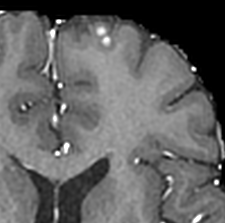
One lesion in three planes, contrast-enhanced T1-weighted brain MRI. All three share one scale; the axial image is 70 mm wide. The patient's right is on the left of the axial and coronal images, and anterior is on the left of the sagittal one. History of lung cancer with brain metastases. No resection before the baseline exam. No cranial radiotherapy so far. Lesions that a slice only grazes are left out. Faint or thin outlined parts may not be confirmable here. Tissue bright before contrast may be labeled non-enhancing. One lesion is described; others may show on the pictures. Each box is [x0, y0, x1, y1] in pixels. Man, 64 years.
Axial: 7 × 3 mm, box [97, 27, 111, 47].
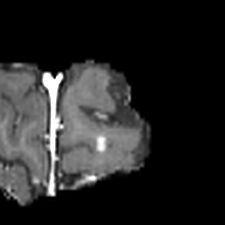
Coronal: 6 × 4 mm, box [95, 135, 107, 153].
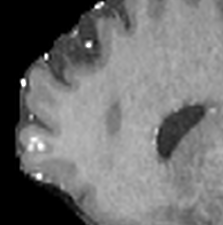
Sagittal: 7 × 6 mm, box [29, 135, 47, 151].
There is an enhancing metastasis in the left frontal lobe. Overall size: 7 × 3 mm axially, 6 mm craniocaudally; volume 0.06 mL.